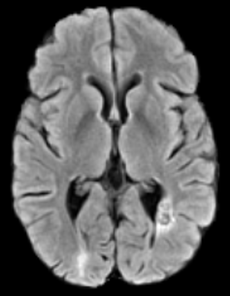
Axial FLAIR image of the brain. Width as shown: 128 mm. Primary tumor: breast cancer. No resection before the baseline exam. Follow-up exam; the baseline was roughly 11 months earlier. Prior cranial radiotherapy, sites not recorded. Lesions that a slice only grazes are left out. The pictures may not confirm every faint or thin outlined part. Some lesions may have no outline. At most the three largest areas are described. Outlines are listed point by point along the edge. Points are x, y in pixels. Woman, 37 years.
- Edema of 17 × 8 mm surrounds a 4 mm lesion in the right parieto-occipital region. Extent of the bright signal: outline 81,248 84,248 90,255 90,261 88,266 86,267 85,275 83,278 79,277 79,275 77,274 77,271 80,271 82,269 82,264 81,263 78,265 76,269 75,264 75,257.
- Bright signal of 10 × 7 mm, edema or treatment change, lies around a 6 × 5 mm lesion in the left cerebral hemisphere. Extent of the bright signal: outline 170,220 170,223 174,225 172,231 170,232 160,232 158,231 157,228 158,227 163,228 164,225 167,224 169,222.
- Bright signal of 13 × 4 mm, edema or treatment change, lies around a 2 mm lesion in the left cerebral hemisphere. Extent of the bright signal: outline 169,198 170,203 168,204 168,206 165,208 161,214 161,219 158,219 157,211 160,207 162,207 164,205 164,199.